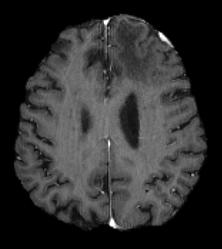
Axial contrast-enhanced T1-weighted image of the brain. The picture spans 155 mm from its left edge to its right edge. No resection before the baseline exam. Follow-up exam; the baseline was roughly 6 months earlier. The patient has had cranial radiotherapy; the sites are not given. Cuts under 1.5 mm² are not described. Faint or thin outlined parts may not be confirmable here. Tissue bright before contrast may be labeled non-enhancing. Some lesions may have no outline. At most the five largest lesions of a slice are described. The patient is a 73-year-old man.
- There is a plaque-like enhancing deposit over the left frontal region, measuring 16 mm long and up to 4 mm thick.